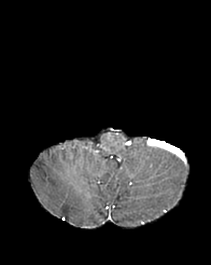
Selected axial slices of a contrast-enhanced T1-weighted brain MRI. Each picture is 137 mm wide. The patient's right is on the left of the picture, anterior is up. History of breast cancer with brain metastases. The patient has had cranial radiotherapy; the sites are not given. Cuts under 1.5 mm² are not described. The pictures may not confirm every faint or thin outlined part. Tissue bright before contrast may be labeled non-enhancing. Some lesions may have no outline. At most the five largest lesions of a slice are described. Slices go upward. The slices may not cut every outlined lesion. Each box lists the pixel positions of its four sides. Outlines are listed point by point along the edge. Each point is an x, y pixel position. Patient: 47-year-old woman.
Slice 1: No lesion marked on this slice.
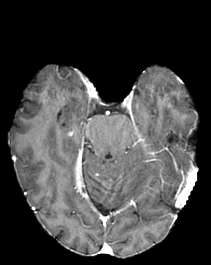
Slice 2: Metastasis in the right temporal lobe, 5 × 4 mm; enhancing nodule in the right medial cerebellum, 4 mm.
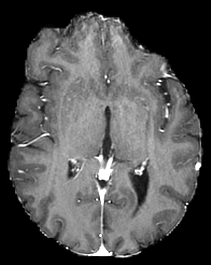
Slice 3: No metastasis recorded here.
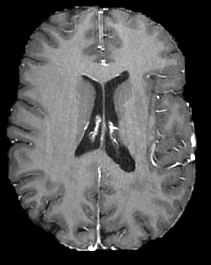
Slice 4: No lesion marked on this slice.
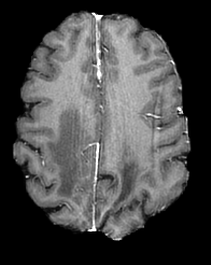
Slice 5: No metastasis is outlined at this level.
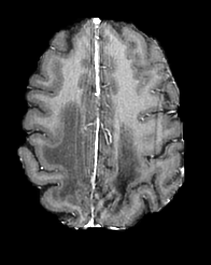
Slice 6: Metastasis in the paramedian frontal region, 2 mm.
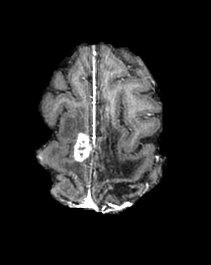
Slice 7: Metastasis in the right frontal lobe, 20 × 13 mm.
- The exam shows four outlined metastases, 2.4 mL in all.
- The largest by volume, 20 × 13 mm, is in the right frontal lobe.
- Three lie above the tentorium and one below it.